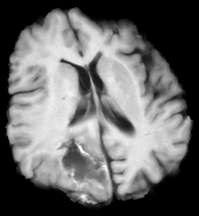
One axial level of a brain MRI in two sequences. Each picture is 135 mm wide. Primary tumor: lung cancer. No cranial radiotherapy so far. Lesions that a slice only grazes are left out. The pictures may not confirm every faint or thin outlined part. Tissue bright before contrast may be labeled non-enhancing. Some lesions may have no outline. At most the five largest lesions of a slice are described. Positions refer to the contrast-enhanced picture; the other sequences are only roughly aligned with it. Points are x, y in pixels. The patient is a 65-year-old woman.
Unenhanced T1-weighted image.
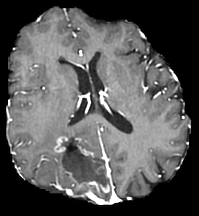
Post-contrast T1-weighted image.
- A resection cavity of 43 × 28 mm lies in the right parieto-occipital region. Position: (84, 171).
- In the right frontoparietal region there is enhancing tissue at the cavity margin, 51 × 14 mm in two parts. Position: parts at (59, 149) and (106, 189).
- Enhancing tissue at the cavity margin in the right cerebral hemisphere measures 17 × 4 mm in two parts. Location in the picture: parts at (79, 140) and (88, 152).